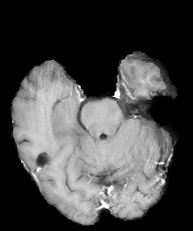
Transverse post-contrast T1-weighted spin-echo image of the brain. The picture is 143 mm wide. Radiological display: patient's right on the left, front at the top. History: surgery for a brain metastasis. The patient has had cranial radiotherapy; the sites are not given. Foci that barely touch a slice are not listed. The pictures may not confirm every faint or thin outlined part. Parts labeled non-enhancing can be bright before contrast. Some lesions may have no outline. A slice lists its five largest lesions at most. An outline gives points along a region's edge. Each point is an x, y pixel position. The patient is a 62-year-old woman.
Findings: Postoperative cavity in the right temporal lobe, 12 × 9 mm. Position: outline (42, 151) (49, 154) (49, 162) (45, 167) (41, 167) (37, 163) (39, 155). Enhancing tissue at the cavity margin in the right temporal lobe measures 12 × 6 mm. Its enhancement is faint at this level. Position: outline (47, 163) (49, 164) (45, 172) (38, 175) (37, 174) (38, 166) (43, 167).
Impression: Enhancement along the surgical cavity in the right temporal lobe.